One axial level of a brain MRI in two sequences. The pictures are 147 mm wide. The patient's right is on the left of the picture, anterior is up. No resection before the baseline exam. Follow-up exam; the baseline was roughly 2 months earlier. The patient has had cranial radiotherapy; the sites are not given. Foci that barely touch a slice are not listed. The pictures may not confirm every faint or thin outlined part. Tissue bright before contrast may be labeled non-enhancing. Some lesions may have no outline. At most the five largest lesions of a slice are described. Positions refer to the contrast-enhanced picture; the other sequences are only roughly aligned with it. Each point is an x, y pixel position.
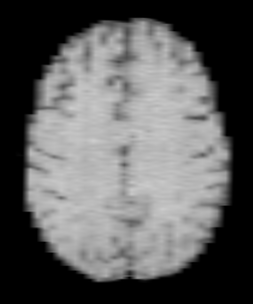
Pre-contrast T1-weighted image.
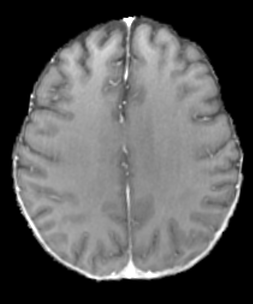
Contrast-enhanced T1-weighted image.
Two metastases lie at this level. A sheet-like enhancing lesion over the right parieto-occipital region measures 71 mm long and up to 3 mm thick. In the picture: (26, 215). There is a sheet-like enhancing lesion over the left cerebral hemisphere, measuring 76 mm long and up to 5 mm thick. In the picture: (167, 272).